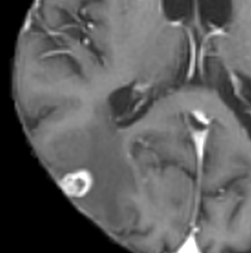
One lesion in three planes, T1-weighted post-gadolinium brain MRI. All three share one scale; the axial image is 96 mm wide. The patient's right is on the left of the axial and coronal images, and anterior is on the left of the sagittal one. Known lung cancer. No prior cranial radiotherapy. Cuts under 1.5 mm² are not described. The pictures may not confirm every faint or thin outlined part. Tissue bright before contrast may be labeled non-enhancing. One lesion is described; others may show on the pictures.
Axial: 14 × 12 mm.
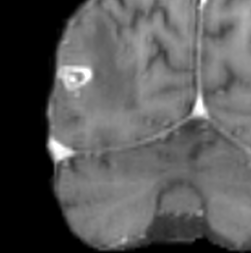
Coronal: 15 × 15 mm.
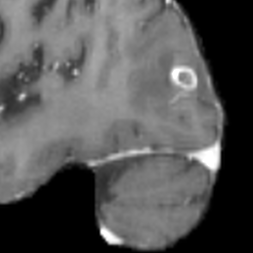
Sagittal: 15 × 12 mm.
- The images show a metastatic lesion in the right parieto-occipital region.
- It measures 14 × 12 mm in the axial plane and 13 mm in total height, with a volume of 1.0 mL.
- The non-enhancing core makes up 6% of its volume.